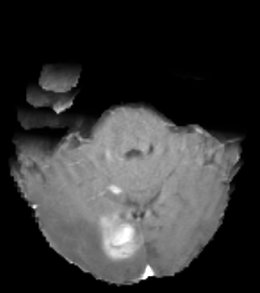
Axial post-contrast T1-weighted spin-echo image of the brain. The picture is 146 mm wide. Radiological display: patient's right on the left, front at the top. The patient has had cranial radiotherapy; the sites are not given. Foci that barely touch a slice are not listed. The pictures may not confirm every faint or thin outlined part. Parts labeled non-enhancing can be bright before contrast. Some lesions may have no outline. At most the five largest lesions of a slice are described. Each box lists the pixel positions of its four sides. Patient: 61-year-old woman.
Two metastases lie at this level. There is a lesion in the right parieto-occipital region, measuring 24 × 19 mm. It has a part labeled non-enhancing. Position: box left=105, top=219, right=137, bottom=260. There is a metastatic lesion near the tentorium on the right, measuring 8 × 6 mm. It has a part labeled non-enhancing. In the picture: box left=108, top=183, right=122, bottom=195.